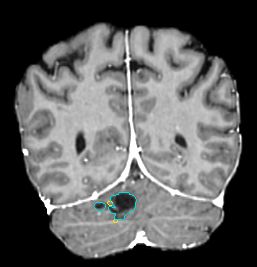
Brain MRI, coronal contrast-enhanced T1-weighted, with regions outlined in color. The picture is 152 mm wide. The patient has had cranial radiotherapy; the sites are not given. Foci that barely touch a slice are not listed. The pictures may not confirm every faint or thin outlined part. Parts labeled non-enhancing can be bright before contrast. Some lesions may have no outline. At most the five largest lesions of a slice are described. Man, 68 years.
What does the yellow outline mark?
Enhancing tissue at the cavity margin in the right cerebellar hemisphere measures 3 mm. It barely stands out from the surrounding brain here. There is enhancing tissue at the cavity margin in the right cerebellar hemisphere, measuring 2 mm. It barely stands out from the surrounding brain here.
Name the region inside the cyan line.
A resection cavity of 17 × 15 mm lies in the right cerebellar hemisphere.